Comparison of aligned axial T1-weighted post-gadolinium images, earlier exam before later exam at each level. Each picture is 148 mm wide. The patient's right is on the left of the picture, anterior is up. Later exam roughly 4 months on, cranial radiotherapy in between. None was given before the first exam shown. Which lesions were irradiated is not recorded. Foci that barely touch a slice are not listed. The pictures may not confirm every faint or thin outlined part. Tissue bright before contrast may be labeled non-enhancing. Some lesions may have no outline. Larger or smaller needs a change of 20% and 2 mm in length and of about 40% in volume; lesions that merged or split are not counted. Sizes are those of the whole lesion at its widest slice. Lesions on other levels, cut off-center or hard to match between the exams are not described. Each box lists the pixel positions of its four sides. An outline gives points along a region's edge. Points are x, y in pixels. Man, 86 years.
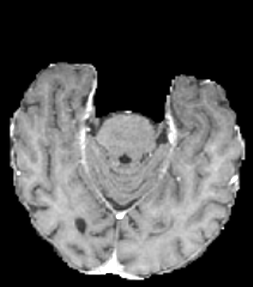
Level 1, earlier: no lesion outlined.
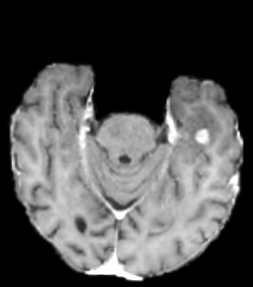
Level 1, later: the lesion in the left temporal lobe was not there before and measures 12 mm, outline (202, 128) (208, 128) (210, 131) (210, 146) (201, 146) (194, 140) (194, 133).
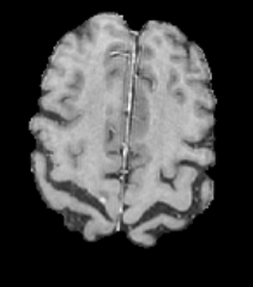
Level 2, earlier: lesion in the right frontoparietal region, 5 mm, outline (102, 196) (105, 197) (106, 199) (105, 204) (101, 204) (100, 202) (98, 201) (98, 198).
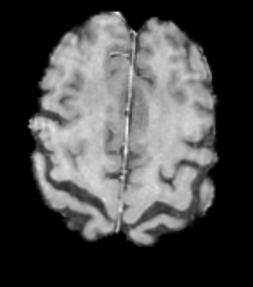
Level 2, later: the lesion in the right frontoparietal region has shrunk from 5 to 3 mm, box left=102, top=198, right=106, bottom=201.
Outlined metastases on the whole exam: one earlier, two now. Their volume is 0.52 mL, previously 0.04 mL. Among the lesions described: one smaller and one new.